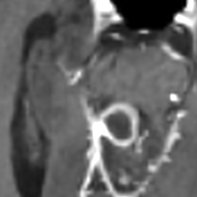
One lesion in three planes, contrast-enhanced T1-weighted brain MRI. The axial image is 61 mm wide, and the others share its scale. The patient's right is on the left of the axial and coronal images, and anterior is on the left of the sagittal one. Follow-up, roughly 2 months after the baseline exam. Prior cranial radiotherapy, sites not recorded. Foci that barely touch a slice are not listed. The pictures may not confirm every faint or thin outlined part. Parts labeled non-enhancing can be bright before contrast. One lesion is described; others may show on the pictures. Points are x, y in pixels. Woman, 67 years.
Axial: 16 × 15 mm, (119, 123).
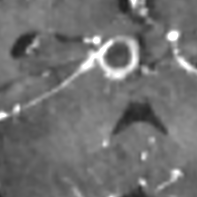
Coronal: 16 × 14 mm, (118, 56).
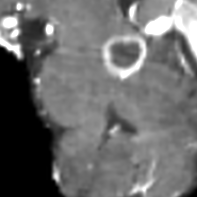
Sagittal: 16 × 15 mm, (123, 55).
{"lesion": "metastatic lesion in the right posterior fossa", "size": "16 × 15 mm axial, 15 mm high, 1.5 mL", "non-enhancing core": "17%"}